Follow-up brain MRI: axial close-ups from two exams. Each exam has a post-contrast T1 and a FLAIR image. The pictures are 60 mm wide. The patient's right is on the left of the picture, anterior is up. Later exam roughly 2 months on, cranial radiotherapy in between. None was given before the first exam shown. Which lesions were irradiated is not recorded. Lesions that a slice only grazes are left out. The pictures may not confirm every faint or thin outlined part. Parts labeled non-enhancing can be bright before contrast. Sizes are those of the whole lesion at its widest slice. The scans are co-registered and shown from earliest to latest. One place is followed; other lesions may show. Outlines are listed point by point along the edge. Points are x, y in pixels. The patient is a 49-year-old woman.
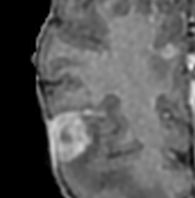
First exam: 18 × 14 mm, 1.7 mL, outline 62,111 79,112 93,137 88,151 68,164 61,164 50,153 47,132 50,121.
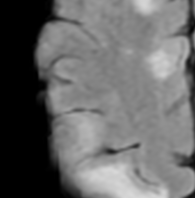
First exam, FLAIR: edema 36 × 18 mm at this level, 9.4 mL in all.
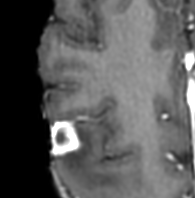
Second exam: 13 × 9 mm, 0.64 mL, outline 55,121 70,121 82,143 76,151 61,157 52,154 52,126.
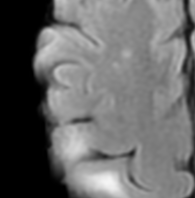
Second exam, FLAIR: edema 26 × 12 mm at this level, 4.6 mL in all.
A metastasis in the right frontal lobe is followed. On the second exam, it decreased from 18 to 13 mm (volume 1.7 to 0.64 mL). Over the same time the edema decreased from 9.4 to 4.6 mL.